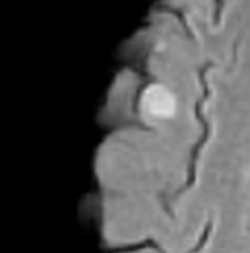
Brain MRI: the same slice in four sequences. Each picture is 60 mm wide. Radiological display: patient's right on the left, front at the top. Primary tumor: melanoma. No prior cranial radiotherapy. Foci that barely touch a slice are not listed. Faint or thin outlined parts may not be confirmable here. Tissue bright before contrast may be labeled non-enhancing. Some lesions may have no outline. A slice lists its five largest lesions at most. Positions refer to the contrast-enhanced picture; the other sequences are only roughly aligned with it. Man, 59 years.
T2 FLAIR image.
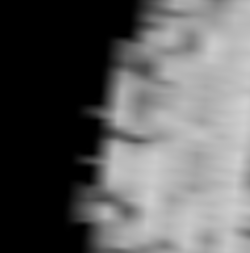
Unenhanced T1-weighted image.
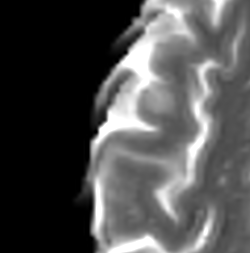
T2-weighted image.
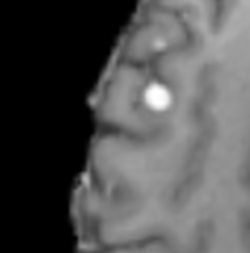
Contrast-enhanced T1-weighted image.
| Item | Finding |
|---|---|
| Lesion 1 | metastasis in the right frontal lobe, 8 × 7 mm, edema 8 × 5 mm beside it |
| Lesion 2 | enhancing nodule in the right frontal lobe, 3 mm |